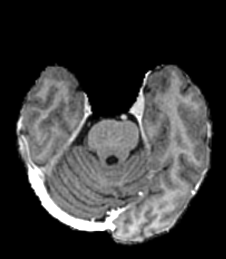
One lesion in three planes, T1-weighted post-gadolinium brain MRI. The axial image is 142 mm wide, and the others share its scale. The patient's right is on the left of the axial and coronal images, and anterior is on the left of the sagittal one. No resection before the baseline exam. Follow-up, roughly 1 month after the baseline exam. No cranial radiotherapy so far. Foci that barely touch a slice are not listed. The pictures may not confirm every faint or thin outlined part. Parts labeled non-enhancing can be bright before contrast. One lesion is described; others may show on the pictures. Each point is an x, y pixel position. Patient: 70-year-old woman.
Axial: 21 mm long and up to 8 mm thick, (137, 109).
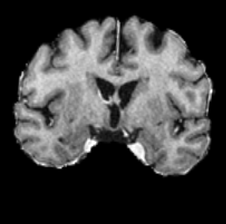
Coronal: 15 × 8 mm, (136, 148).
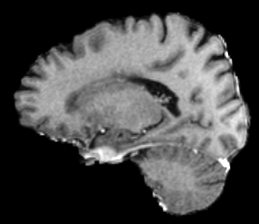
Sagittal: 23 × 12 mm, (104, 155).
There is a thin, surface-based enhancing metastasis over the left temporal region. It extends over 21 mm in the axial plane and 15 mm in height; volume 1.0 mL.